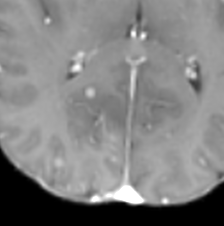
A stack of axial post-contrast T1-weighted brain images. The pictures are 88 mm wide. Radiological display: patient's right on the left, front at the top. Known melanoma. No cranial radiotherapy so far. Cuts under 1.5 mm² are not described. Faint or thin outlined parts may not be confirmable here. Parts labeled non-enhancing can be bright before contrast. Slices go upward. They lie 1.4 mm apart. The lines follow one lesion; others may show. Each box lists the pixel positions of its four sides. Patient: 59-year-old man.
Slice 1: the lesion has no outline here.
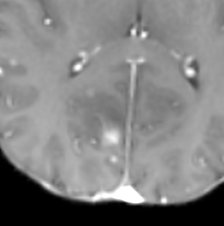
Slice 2: 9 × 8 mm, box left=101, top=127, right=120, bottom=145.
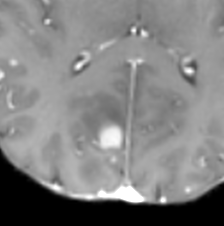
Slice 3: 12 × 11 mm, box left=97, top=124, right=124, bottom=151.
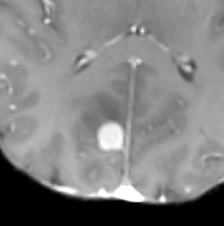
Slice 4: 13 × 13 mm, box left=97, top=121, right=124, bottom=151.
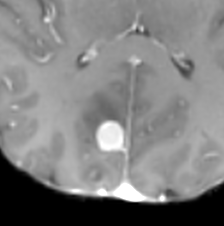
Slice 5: 14 × 14 mm, box left=95, top=120, right=126, bottom=151.
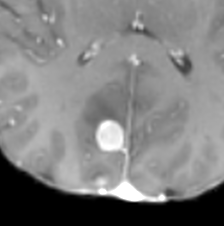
Slice 6: 14 × 14 mm, box left=95, top=118, right=126, bottom=151.
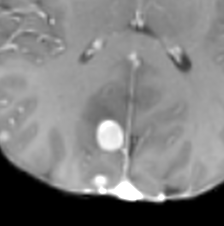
Slice 7: 14 × 12 mm, box left=95, top=118, right=126, bottom=151.
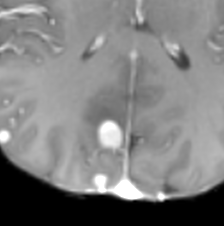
Slice 8: 13 × 11 mm, box left=97, top=120, right=124, bottom=149.
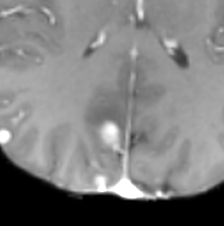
Slice 9: 12 × 9 mm, box left=101, top=120, right=120, bottom=149.
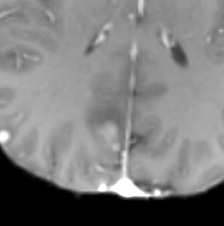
Slice 10: 7 × 5 mm, faint, box left=106, top=125, right=117, bottom=142.
- There is an enhancing lesion in the right parieto-occipital region.
- It measures 14 × 14 mm in the axial plane and 13 mm in total height, with a volume of 1.1 mL.